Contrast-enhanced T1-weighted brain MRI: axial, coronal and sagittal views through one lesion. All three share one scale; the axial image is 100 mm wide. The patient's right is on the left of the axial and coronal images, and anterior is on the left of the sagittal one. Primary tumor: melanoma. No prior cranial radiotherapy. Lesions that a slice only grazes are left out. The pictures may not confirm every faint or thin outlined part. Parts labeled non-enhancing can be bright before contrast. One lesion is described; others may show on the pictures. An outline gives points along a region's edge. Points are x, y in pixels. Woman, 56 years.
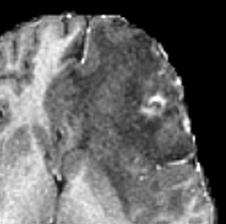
Axial: 14 × 11 mm, outline 153,95 165,96 166,106 162,106 158,102 154,103 152,105 158,110 162,111 162,114 160,116 155,116 148,122 147,117 142,116 138,111 141,108 138,103 142,101 142,97.
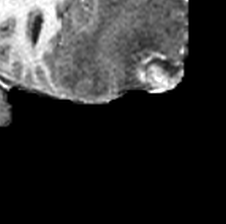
Coronal: 16 × 13 mm in two parts, parts at outline 142,49 150,49 145,55 151,57 143,68 146,72 146,84 138,82 136,77 136,67 140,60 137,54 and outline 153,50 166,57 166,60 162,60 160,57 154,57 152,55.
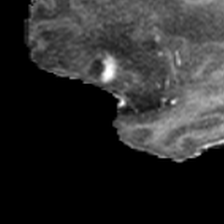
Sagittal: 16 mm long and up to 6 mm thick, outline 103,49 110,52 118,62 116,81 104,84 102,73 106,68 96,57 98,53 103,57.
The images show enhancement along the surgical cavity in the left fronto-insular region. It extends over 14 mm in the axial plane and 16 mm in height; volume 0.57 mL.